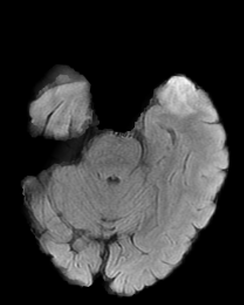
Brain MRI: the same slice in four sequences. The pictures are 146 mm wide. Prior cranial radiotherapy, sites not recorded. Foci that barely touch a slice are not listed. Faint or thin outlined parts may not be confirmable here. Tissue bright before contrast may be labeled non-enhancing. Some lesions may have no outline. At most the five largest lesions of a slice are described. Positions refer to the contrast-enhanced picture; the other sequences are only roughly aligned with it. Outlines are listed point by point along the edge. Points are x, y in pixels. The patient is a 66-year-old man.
FLAIR image.
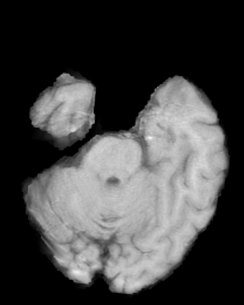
Unenhanced T1-weighted image.
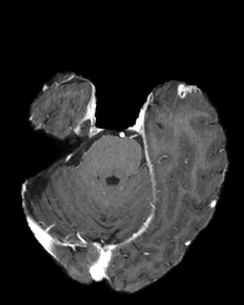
Contrast-enhanced T1-weighted image.
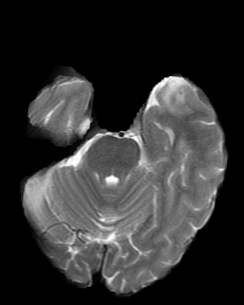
T2-weighted image.
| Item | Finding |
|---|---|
| Lesion 1 | enhancing metastasis in the left temporal lobe, 10 × 10 mm, edema 18 × 10 mm beside it; outline (179, 83) (192, 86) (192, 93) (189, 94) (184, 100) (177, 96) (177, 86) |